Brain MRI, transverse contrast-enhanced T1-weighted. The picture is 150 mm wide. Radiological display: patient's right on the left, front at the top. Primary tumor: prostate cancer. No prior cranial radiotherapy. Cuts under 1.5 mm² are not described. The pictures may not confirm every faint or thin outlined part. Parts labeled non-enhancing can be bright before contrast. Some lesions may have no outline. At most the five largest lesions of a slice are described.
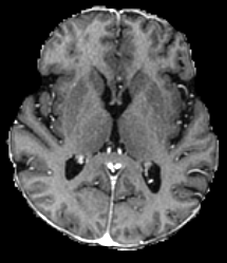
{"lesions on this slice": 4, "lesion 1": "sheet-like enhancing lesion over the right frontoparietal region, 28 mm long and up to 5 mm thick", "lesion 2": "thin, surface-based enhancing metastasis over the right frontal region, 4 mm", "lesion 3": "thin, surface-based enhancing metastasis over the right frontal region, 22 mm long and up to 3 mm thick", "lesion 4": "thin, surface-based enhancing metastasis over the left frontal region, 30 mm long and up to 3 mm thick"}